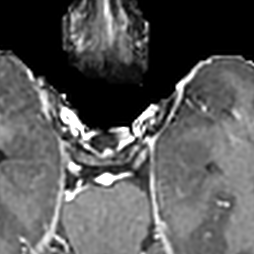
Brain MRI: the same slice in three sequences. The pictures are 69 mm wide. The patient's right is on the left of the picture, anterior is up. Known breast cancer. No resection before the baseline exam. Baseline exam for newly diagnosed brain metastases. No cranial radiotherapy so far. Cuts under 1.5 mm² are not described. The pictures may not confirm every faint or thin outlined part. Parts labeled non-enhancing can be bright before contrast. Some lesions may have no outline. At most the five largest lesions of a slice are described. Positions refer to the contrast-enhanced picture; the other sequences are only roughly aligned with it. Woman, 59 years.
Contrast-enhanced T1-weighted image.
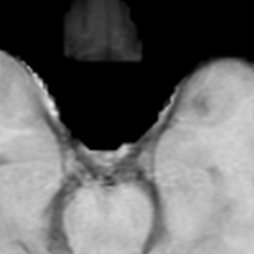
Unenhanced T1-weighted image.
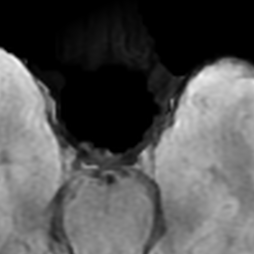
T2 FLAIR image.
A metastasis, 2 mm, lies on the right. There is a metastatic lesion on the left, measuring 6 × 3 mm.